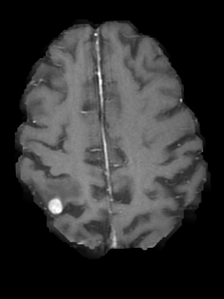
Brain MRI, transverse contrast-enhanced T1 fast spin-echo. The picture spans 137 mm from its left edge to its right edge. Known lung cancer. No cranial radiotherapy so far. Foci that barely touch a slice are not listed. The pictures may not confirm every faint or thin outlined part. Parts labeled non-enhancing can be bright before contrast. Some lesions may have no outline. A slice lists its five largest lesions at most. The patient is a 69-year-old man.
In the right parietal lobe there is a metastasis, 11 × 10 mm.